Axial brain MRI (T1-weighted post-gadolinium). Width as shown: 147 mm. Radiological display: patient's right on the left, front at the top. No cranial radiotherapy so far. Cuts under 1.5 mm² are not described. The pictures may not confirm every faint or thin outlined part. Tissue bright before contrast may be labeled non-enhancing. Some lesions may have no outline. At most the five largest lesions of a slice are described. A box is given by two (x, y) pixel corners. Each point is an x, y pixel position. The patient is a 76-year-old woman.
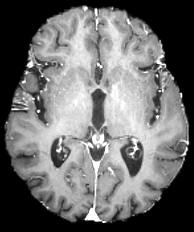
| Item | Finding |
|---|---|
| Lesions on this slice | 5 |
| Lesion 1 | metastasis in the right temporal lobe, 4 mm; box (10, 136)-(14, 139) |
| Lesion 2 | metastatic lesion in the right frontotemporal region, 16 × 10 mm in two parts; parts at box (12, 98)-(21, 104) and box (23, 92)-(33, 104) |
| Lesion 3 | thin, surface-based enhancing metastasis over the right frontotemporal region, 11 mm from end to end in two parts; parts at box (21, 77)-(26, 83) and box (24, 70)-(30, 74) |
| Lesion 4 | metastasis in the right frontal lobe, 4 mm; box (83, 6)-(88, 10) |
| Lesion 5 | metastasis in the left temporal lobe, 15 × 5 mm in three parts; parts at (162, 83) and box (162, 71)-(168, 76) and box (162, 77)-(165, 80) |